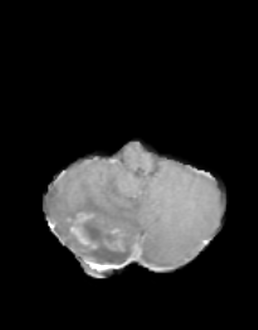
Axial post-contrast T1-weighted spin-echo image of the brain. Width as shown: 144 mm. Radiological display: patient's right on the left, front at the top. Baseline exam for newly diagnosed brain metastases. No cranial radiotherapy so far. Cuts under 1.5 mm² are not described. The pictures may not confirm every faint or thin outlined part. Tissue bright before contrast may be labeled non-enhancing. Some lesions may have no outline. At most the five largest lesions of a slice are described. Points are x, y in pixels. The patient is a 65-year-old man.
- There is a surgical cavity in the right cerebellar hemisphere, 39 × 27 mm on this slice. Position: (89, 225).
- Enhancement along the surgical cavity in the right cerebellar hemisphere measures 26 × 14 mm in three parts. It barely stands out from the surrounding brain here. Position: parts at (122, 228) and (114, 242) and (119, 238).